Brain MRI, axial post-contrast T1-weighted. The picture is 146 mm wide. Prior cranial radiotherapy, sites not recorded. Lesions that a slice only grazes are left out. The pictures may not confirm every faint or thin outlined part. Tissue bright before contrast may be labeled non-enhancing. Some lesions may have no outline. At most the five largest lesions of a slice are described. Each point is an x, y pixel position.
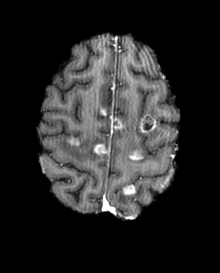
- Seven lesions are outlined on this slice.
- A metastatic lesion in the right frontal lobe measures 10 × 7 mm. Position: (71, 140).
- There is a metastasis in the right frontal lobe, measuring 10 × 9 mm. In the picture: (100, 149).
- An enhancing lesion in the left frontoparietal region measures 10 × 8 mm. Location in the picture: (129, 190).
- A metastasis in the left frontal lobe measures 10 × 8 mm. Position: (135, 156).
- In the left frontal lobe there is a metastatic lesion, 14 × 12 mm. It is partly non-enhancing. In the picture: (147, 124).